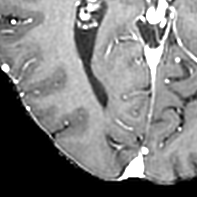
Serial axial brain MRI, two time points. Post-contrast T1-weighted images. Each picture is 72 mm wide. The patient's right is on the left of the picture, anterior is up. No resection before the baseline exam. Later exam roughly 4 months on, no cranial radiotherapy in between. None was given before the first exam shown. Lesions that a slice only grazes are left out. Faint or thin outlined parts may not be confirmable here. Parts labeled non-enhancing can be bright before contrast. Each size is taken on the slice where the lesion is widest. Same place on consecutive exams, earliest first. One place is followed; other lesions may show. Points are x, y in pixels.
First exam: no lesion outlined at this place.
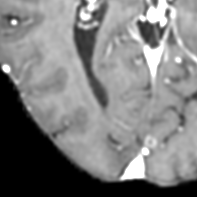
Second exam: 6 × 5 mm, 0.07 mL, (150, 142).
- A metastasis in the paramedian occipital region is followed.
- On the second exam, it has newly appeared (6 mm).